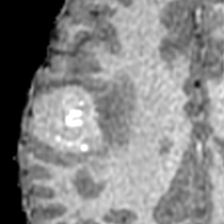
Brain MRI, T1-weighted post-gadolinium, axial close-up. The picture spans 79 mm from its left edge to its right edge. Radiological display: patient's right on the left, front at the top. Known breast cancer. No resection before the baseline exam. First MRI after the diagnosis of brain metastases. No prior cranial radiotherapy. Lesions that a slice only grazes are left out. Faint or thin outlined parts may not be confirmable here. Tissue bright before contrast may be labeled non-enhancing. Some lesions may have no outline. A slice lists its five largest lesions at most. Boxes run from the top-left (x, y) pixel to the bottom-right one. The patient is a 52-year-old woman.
There is an enhancing metastasis in the right frontoparietal region, measuring 28 × 24 mm. Location in the picture: box (31, 87) to (101, 152).